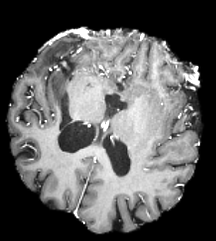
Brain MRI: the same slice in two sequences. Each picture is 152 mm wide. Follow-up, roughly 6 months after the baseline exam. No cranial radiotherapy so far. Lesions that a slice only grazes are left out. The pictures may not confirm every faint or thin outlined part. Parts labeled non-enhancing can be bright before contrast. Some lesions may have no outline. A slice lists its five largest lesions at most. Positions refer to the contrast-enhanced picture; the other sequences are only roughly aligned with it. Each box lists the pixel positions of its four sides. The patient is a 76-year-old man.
Post-contrast T1-weighted image.
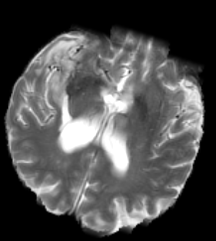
T2-weighted image.
- Postoperative cavity in the right cerebral hemisphere, 17 × 14 mm. T2/FLAIR-bright signal of 37 × 12 mm, edema or treatment change, borders it. Position: box left=58, top=55, right=76, bottom=79.
- Enhancing tissue at the cavity margin, 8 × 4 mm, lies in the right cerebral hemisphere. In the picture: box left=62, top=60, right=71, bottom=71.